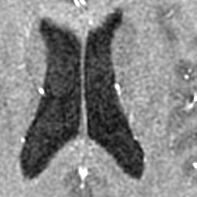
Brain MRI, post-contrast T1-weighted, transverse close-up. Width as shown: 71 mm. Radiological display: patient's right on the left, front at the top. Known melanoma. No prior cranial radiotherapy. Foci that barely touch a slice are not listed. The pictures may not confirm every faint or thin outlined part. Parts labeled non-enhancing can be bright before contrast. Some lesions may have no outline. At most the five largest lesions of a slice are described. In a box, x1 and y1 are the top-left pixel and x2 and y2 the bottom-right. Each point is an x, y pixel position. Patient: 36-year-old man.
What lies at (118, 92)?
There is an enhancing nodule in the left cerebral hemisphere, measuring 2 mm.
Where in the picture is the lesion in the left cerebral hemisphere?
Box x1=117 y1=91 x2=120 y2=95.
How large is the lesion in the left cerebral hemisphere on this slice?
About 2 mm.